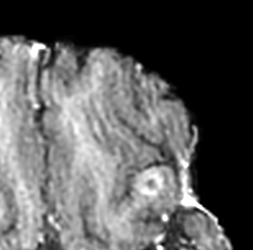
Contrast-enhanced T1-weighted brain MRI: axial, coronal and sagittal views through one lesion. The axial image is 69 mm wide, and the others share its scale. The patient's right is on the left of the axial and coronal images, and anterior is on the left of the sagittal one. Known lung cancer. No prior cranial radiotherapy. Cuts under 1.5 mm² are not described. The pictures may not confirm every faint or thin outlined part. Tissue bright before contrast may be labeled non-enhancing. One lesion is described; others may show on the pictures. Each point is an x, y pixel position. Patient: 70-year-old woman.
Axial: 9 × 8 mm, (150, 183).
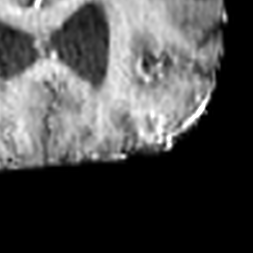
Coronal: 10 × 10 mm, (150, 126).
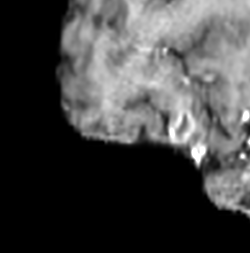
Sagittal: 10 × 8 mm, (183, 124).
There is an enhancing lesion in the left frontal lobe. It measures 9 × 8 mm in the axial plane and 10 mm in total height, with a volume of 0.32 mL. The non-enhancing core makes up 8% of its volume.